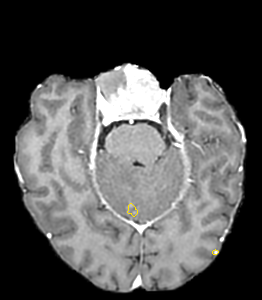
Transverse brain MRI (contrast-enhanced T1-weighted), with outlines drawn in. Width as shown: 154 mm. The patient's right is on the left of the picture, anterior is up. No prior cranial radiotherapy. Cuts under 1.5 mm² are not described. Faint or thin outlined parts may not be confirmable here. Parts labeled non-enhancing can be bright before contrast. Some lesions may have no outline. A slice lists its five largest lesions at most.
Yellow: tumor.
Findings: There is a lesion in the medial cerebellum, mostly on the right, measuring 8 × 5 mm. It is faint on this slice. An enhancing nodule in the left occipital lobe measures 3 mm.